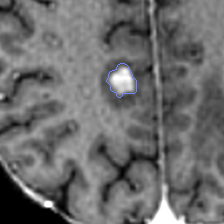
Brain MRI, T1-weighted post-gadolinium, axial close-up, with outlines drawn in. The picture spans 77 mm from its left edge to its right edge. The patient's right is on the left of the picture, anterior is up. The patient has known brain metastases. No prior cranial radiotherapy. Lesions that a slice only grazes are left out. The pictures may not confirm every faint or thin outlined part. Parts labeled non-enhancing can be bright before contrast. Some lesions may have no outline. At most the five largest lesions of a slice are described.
Blue: tumor.
An enhancing lesion in the right parietal lobe measures 12 × 10 mm.